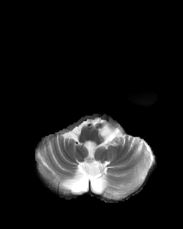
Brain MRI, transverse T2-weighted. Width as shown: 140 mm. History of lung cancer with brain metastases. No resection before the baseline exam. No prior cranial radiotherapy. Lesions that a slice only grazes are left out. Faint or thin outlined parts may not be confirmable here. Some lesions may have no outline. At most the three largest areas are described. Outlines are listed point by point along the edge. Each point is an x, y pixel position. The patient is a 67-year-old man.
Findings: Edema of 16 × 13 mm surrounds a 12 × 10 mm lesion in the left cerebellar hemisphere. Extent of the bright signal: outline (120, 177) (122, 177) (122, 183) (124, 185) (130, 185) (133, 182) (133, 180) (137, 178) (137, 184) (135, 186) (135, 188) (129, 192) (120, 190) (118, 188) (118, 180).
Impression: Perilesional edema.